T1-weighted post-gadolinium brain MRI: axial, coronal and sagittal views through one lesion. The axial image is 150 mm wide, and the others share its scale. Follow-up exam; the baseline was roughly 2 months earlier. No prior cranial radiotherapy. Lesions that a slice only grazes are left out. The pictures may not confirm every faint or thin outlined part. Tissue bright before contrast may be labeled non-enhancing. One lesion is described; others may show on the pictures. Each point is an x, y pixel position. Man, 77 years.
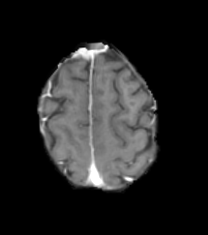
Axial: 28 × 10 mm, (101, 48).
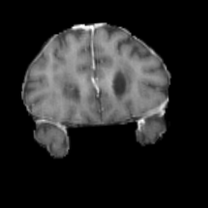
Coronal: 26 mm long and up to 4 mm thick, (80, 26).
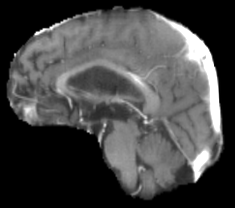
Sagittal: 51 mm from end to end in two parts, parts at (37, 33) and (64, 21).
The images show a thin, surface-based enhancing metastasis over the paramedian frontal region. It extends over 28 mm in the axial plane and 19 mm in height; volume 1.4 mL.